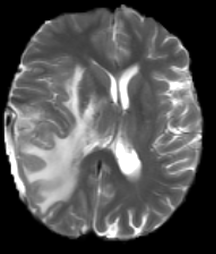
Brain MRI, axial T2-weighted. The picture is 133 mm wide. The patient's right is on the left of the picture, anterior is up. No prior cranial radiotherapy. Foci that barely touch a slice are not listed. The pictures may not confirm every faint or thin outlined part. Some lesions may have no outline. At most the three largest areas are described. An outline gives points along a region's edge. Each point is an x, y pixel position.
{"edema 1": "96 × 58 mm in the right cerebral hemisphere; outline (78, 64) (85, 68) (80, 104) (83, 108) (92, 94) (108, 99) (100, 112) (103, 142) (84, 159) (72, 198) (55, 204) (43, 215) (34, 204) (37, 187) (28, 184) (22, 168) (24, 164) (29, 167) (38, 164) (17, 150) (17, 119) (12, 116) (15, 107) (25, 111) (30, 106) (41, 113) (37, 121) (41, 128) (67, 133) (73, 117) (62, 105) (68, 97) (64, 81)"}